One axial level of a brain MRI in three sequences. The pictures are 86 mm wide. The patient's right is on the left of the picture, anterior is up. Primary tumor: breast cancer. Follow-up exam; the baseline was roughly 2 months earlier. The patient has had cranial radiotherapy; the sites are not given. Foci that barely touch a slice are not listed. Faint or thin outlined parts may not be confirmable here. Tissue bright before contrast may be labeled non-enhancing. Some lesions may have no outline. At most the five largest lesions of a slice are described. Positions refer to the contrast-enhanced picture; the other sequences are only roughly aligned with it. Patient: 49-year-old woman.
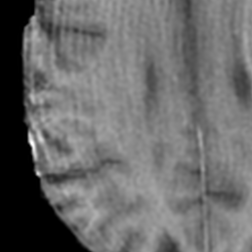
T1-weighted post-gadolinium image.
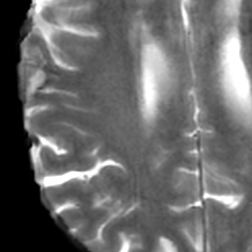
T2-weighted image.
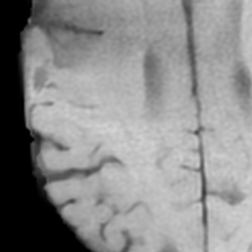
Pre-contrast T1-weighted image.
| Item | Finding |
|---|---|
| Cavity | in the right frontoparietal region, 18 × 7 mm |